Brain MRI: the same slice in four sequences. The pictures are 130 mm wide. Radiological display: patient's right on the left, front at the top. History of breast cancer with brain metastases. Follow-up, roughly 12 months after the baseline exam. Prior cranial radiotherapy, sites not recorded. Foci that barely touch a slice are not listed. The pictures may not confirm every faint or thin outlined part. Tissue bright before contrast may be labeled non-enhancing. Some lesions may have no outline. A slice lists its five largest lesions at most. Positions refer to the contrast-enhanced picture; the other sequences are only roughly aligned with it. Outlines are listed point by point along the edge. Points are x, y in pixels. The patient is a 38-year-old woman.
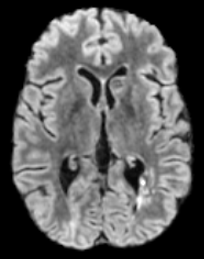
FLAIR image.
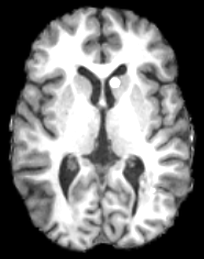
Pre-contrast T1-weighted image.
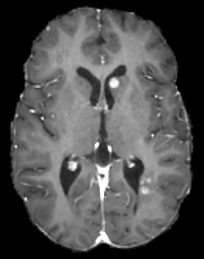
T1-weighted post-gadolinium image.
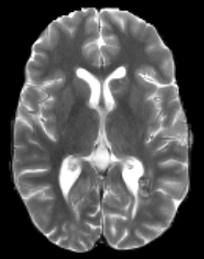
T2-weighted image.
Three metastases lie at this level. A metastasis in the left cerebral hemisphere measures 8 × 7 mm. It has a part labeled non-enhancing. T2/FLAIR-bright signal of 6 × 3 mm, in keeping with edema, is outlined beside it. Position: outline 113,77 122,82 117,88 109,87. There is a metastatic lesion in the left cerebral hemisphere, measuring 10 × 6 mm in two parts. It has a part labeled non-enhancing. Edema of 12 × 10 mm is outlined next to it on this slice. Position: parts at outline 140,187 147,187 148,195 142,194 139,190 and outline 152,188 155,188 154,193 151,192. A lesion in the left cerebral hemisphere measures 8 × 6 mm. It barely stands out from the surrounding brain here. Surrounding edema measures 12 × 8 mm on this slice. Location in the picture: outline 143,177 150,177 151,183 150,184 145,183 141,185 140,180 142,180.